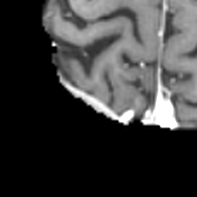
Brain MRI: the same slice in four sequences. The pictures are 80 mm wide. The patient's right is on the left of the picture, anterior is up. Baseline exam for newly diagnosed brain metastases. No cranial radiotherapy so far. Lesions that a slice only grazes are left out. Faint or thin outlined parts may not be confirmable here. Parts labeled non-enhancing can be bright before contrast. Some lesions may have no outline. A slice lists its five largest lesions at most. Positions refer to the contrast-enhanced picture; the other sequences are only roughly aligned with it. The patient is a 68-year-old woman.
T1-weighted post-gadolinium image.
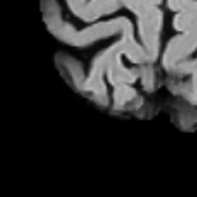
T2 FLAIR image.
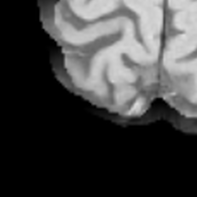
Pre-contrast T1-weighted image.
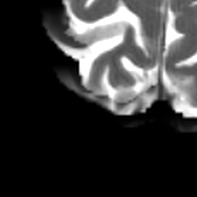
T2-weighted image.
There is a sheet-like enhancing lesion over the right parietal region, measuring 34 mm long and up to 5 mm thick.